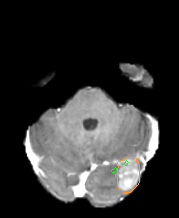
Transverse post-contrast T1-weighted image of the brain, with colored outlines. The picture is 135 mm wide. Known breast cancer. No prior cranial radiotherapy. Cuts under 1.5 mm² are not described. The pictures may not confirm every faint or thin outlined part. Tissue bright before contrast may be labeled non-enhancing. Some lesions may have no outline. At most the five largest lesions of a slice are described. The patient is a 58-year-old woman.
Orange: tumor; green: non-enhancing core.
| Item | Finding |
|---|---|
| Lesion 1 | enhancing mass near the tentorium on the left, 27 × 22 mm in two parts, small non-enhancing parts |